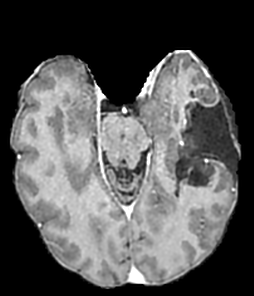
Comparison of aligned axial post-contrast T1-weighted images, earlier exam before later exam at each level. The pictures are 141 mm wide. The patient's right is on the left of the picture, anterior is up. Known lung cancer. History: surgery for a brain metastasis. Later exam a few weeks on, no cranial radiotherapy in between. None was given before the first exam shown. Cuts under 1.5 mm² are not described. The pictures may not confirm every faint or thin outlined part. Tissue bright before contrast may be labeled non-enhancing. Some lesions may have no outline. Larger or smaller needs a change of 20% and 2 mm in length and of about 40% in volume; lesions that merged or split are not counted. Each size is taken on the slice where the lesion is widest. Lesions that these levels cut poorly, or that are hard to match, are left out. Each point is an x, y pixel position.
Level 1, earlier: enhancement along the surgical cavity in the left cerebral hemisphere, 4 mm, (181, 143).
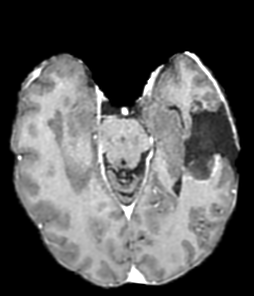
Level 1, later: the enhancing tissue at the cavity margin in the left cerebral hemisphere is not outlined any more (4 mm before).
- Among the lesions described: one no longer outlined.